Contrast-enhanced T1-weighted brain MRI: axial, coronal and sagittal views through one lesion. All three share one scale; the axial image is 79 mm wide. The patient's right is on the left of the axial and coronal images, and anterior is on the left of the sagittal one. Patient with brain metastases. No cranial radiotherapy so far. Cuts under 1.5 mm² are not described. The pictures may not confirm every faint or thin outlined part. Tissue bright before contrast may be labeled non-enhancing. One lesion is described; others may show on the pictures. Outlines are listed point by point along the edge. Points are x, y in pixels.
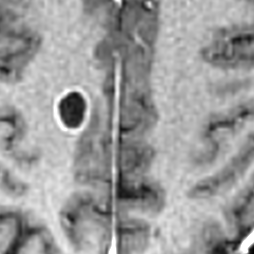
Axial: 16 × 13 mm, faint, outline (68, 85) (82, 85) (90, 93) (92, 116) (82, 135) (64, 135) (53, 121) (54, 95).
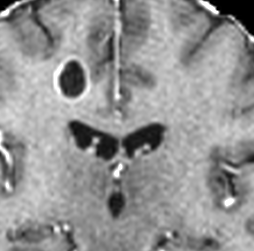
Coronal: 17 × 14 mm, outline (68, 56) (87, 58) (92, 77) (90, 96) (73, 104) (54, 101) (51, 83) (54, 68).
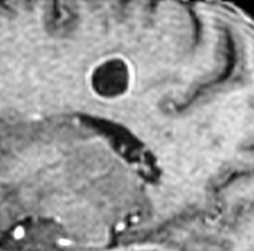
Sagittal: 17 × 16 mm, outline (117, 53) (135, 66) (135, 91) (128, 101) (109, 104) (93, 99) (85, 73) (94, 61).
- There is a ring-enhancing metastasis in the right frontoparietal region.
- Overall size: 16 × 13 mm axially, 15 mm craniocaudally; volume 1.6 mL.
- About 43% of the lesion does not enhance.